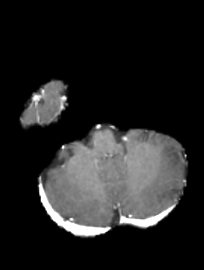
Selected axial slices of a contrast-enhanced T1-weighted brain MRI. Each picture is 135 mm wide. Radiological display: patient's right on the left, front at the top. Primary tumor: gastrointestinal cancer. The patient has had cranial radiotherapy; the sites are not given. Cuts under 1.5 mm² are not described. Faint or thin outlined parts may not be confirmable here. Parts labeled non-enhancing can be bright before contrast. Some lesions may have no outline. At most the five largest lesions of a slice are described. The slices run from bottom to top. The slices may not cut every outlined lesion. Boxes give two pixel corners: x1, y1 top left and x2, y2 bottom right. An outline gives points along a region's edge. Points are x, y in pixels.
Slice 1: No metastasis recorded here.
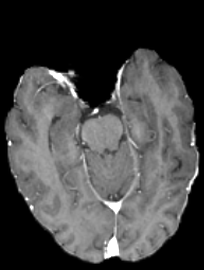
Slice 2: No lesion marked on this slice.
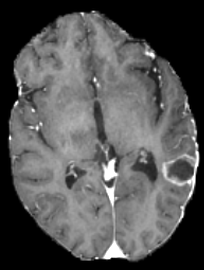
Slice 3: Enhancement along the surgical cavity in the left temporal lobe, 26 mm long and up to 5 mm thick; surgical cavity in the left temporal lobe, 20 × 15 mm.
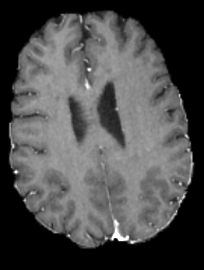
Slice 4: No metastasis recorded here.
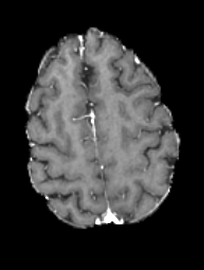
Slice 5: No metastasis is outlined at this level.
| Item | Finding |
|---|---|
| Cavity | in the left temporal lobe, 22 × 18 mm, with 3.0 mL of enhancing tissue at its margin |